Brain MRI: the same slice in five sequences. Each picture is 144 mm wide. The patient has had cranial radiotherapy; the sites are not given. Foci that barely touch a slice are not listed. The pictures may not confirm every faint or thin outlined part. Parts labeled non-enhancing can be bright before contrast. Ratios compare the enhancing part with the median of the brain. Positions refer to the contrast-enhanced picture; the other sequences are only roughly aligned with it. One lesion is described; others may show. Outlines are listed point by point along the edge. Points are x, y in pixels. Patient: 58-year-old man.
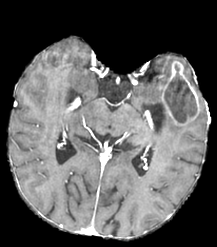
Post-contrast T1-weighted image.
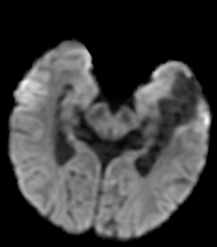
Diffusion-weighted image.
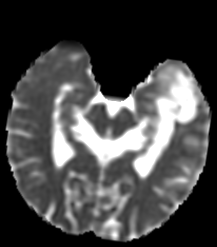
ADC map.
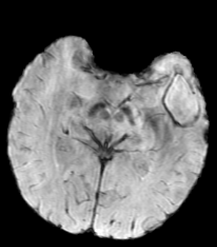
Susceptibility-weighted image.
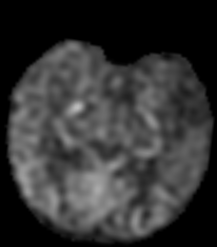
ASL perfusion image.
Enhancing tissue at the cavity margin in the left temporal lobe measures 46 × 26 mm. It is partly non-enhancing. Location in the picture: outline (174, 59) (184, 64) (185, 73) (200, 97) (201, 112) (185, 129) (169, 117) (161, 101).